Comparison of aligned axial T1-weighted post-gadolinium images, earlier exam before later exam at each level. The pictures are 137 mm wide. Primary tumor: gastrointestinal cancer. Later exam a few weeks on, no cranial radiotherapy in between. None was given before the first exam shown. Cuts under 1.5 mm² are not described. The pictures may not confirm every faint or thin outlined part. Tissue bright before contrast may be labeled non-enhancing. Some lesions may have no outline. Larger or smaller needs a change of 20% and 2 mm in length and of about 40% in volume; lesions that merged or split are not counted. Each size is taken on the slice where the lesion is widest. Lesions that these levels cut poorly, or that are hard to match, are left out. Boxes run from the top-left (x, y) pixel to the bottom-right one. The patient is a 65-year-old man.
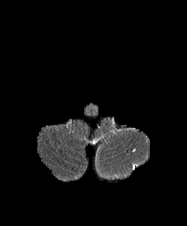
Level 1, earlier: lesion in the left cerebellar hemisphere, 4 mm, box (132, 148) to (136, 153).
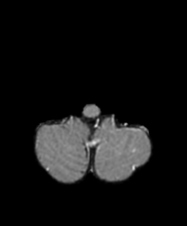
Level 1, later: the lesion in the left cerebellar hemisphere measures 5 mm against 4 mm before (volume 0.01 to 0.02 mL), box (132, 147) to (137, 153).
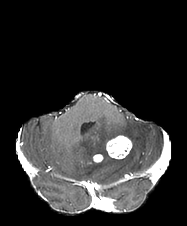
Level 2, earlier: lesion in the left cerebellar hemisphere, 21 mm, parts at box (106, 135) to (133, 160) and box (93, 154) to (104, 163).
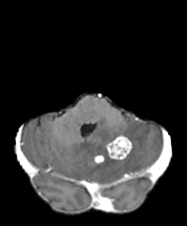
Level 2, later: the lesion in the left cerebellar hemisphere has a volume of 3.2 mL, previously 3.4 mL, parts at box (105, 135) to (134, 160) and box (95, 155) to (105, 163).
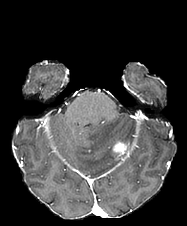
Level 3, earlier: lesion in the cerebellum near the midline, 3 mm, box (88, 150) to (92, 153).
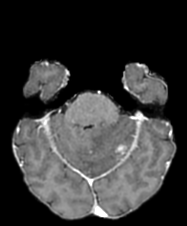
Level 3, later: the lesion in the cerebellum near the midline measures 4 mm, previously 3 mm (volume 0.02 to 0.02 mL), box (89, 149) to (94, 154).
Findings: Lesions described: three.